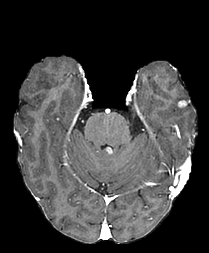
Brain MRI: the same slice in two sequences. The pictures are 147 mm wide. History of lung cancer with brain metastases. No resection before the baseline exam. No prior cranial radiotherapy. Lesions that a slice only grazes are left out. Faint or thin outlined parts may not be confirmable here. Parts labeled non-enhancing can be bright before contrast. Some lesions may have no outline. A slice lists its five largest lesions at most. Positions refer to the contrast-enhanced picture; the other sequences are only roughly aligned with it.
Post-contrast T1-weighted image.
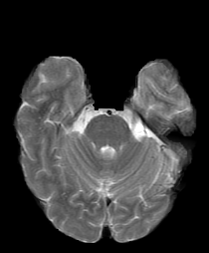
T2-weighted image.
Findings: Two metastases lie at this level. Near the midline there is an enhancing nodule, 7 × 5 mm. There is an enhancing metastasis in the left temporal lobe, measuring 8 × 6 mm. Bright T2/FLAIR signal (edema) of 8 × 6 mm is outlined beside it.
Impression: Multiple brain metastases.